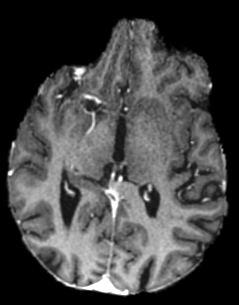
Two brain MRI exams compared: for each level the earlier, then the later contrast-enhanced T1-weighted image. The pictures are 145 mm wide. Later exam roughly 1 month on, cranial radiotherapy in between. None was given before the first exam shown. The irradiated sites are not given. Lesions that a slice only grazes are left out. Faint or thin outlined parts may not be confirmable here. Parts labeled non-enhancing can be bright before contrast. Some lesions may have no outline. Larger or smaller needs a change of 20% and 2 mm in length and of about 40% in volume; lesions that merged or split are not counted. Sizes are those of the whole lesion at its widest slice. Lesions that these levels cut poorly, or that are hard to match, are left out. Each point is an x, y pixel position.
Level 1, earlier: lesion at the surface of the left frontal lobe, 5 mm, (211, 84).
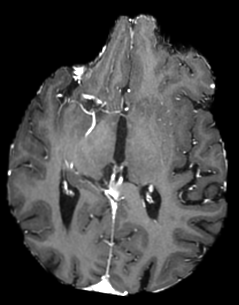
Level 1, later: the lesion at the surface of the left frontal lobe measures about the same, 4 mm, (212, 85).
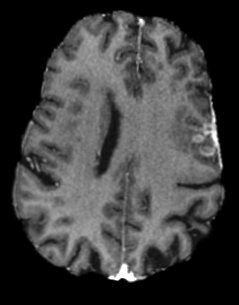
Level 2, earlier: enhancing tissue at the cavity margin in the left frontal lobe, 21 mm, (207, 128).
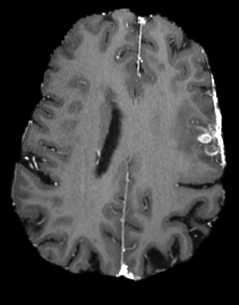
Level 2, later: the enhancing tissue at the cavity margin in the left frontal lobe has a volume of 1.4 mL, previously 1.3 mL, (212, 133).
Findings: Among the lesions described: one stable.